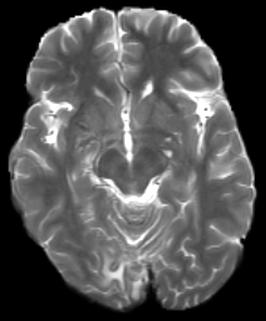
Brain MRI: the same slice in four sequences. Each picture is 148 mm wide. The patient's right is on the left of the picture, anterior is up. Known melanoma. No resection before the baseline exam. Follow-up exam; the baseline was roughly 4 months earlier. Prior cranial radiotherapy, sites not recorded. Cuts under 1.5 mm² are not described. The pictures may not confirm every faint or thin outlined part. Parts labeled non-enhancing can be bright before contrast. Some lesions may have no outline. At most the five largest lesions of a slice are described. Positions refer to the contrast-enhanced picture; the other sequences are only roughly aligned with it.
T2-weighted image.
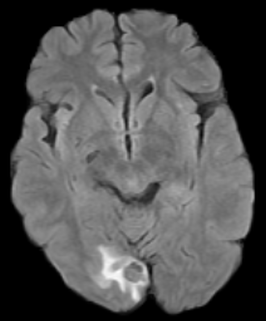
FLAIR image.
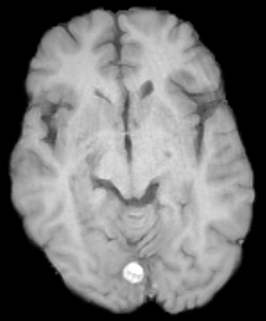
Unenhanced T1-weighted image.
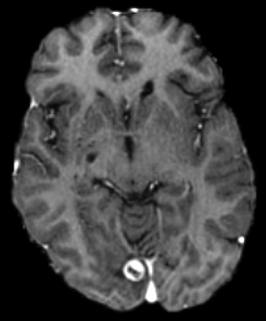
T1-weighted post-gadolinium image.
Near the tentorium on the right there is a metastatic lesion, 14 × 13 mm. Its center does not enhance. Surrounding edema measures 39 × 27 mm on this slice.